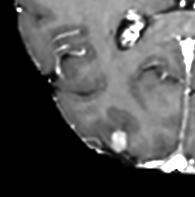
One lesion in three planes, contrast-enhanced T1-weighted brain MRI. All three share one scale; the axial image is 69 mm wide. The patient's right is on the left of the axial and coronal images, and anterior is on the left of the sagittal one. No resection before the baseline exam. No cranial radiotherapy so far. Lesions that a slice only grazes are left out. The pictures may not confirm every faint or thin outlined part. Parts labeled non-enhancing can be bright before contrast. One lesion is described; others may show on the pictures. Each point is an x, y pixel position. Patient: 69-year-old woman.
Axial: 9 × 6 mm, (118, 143).
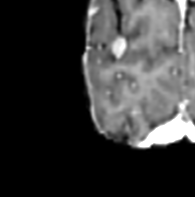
Coronal: 8 × 6 mm, (118, 47).
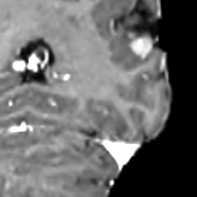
Sagittal: 9 × 8 mm, (143, 46).
There is an enhancing metastasis in the right parieto-occipital region. Overall size: 9 × 6 mm axially, 7 mm craniocaudally; volume 0.21 mL.